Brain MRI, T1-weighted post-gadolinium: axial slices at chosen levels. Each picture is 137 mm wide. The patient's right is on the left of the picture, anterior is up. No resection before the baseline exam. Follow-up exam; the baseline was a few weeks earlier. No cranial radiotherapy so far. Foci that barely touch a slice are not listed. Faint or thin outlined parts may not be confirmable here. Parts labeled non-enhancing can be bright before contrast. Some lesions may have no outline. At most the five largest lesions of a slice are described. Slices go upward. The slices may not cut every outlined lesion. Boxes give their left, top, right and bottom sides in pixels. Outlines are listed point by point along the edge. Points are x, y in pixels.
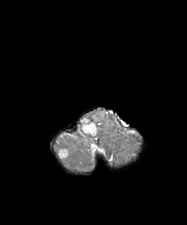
Slice 1: Metastasis in the right cerebellar hemisphere, 10 × 9 mm, outline (60, 148) (68, 148) (69, 149) (70, 154) (68, 158) (66, 158) (64, 160) (59, 159) (57, 156) (57, 151); enhancing metastasis in the right medial cerebellum, 16 × 10 mm, outline (83, 118) (89, 119) (96, 125) (96, 136) (92, 136) (90, 133) (84, 133) (81, 123); enhancing mass in the left cerebellar hemisphere, 3 mm, box left=130, top=130, right=134, bottom=133.
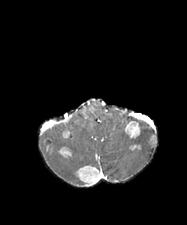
Slice 2: Faint lesion in the right cerebellar hemisphere, 11 × 7 mm, outline (47, 138) (50, 138) (52, 140) (51, 142) (52, 142) (51, 146) (53, 148) (52, 153) (49, 151) (46, 152) (43, 144) (43, 141); enhancing mass in the right cerebellar hemisphere, 37 × 16 mm in two parts, parts at outline (63, 146) (66, 146) (72, 150) (73, 152) (72, 158) (63, 158) (61, 155) (59, 155) (57, 152) and outline (86, 165) (96, 167) (100, 172) (100, 179) (93, 184) (81, 182) (76, 177) (77, 170); metastasis in the right cerebellar hemisphere, 10 × 8 mm, outline (65, 130) (69, 130) (73, 132) (74, 139) (63, 139) (62, 138) (62, 131); metastasis in the left cerebellar hemisphere, 22 × 14 mm in two parts, parts at outline (131, 121) (138, 122) (141, 126) (141, 134) (136, 139) (129, 139) (129, 137) (124, 132) (126, 125) and outline (131, 144) (140, 144) (141, 150) (135, 150) (134, 151) (129, 150) (129, 146); enhancing mass in the left cerebellar hemisphere, 7 × 5 mm, outline (152, 134) (157, 139) (155, 145) (148, 142).
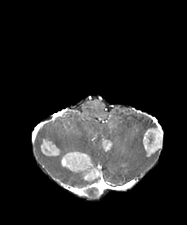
Slice 3: Metastatic lesion in the right cerebellar hemisphere, 16 × 12 mm, outline (43, 139) (53, 141) (53, 143) (59, 148) (58, 156) (48, 157) (41, 152) (40, 145); enhancing lesion in the right cerebellar hemisphere, 32 × 20 mm, outline (72, 151) (90, 155) (93, 163) (101, 172) (101, 177) (87, 182) (80, 174) (63, 168) (60, 163) (62, 156); enhancing lesion in the left medial cerebellum, 9 × 8 mm, outline (104, 140) (110, 140) (112, 142) (113, 144) (111, 150) (105, 151) (102, 148) (102, 141); lesion near the tentorium on the left, 4 mm, box left=122, top=163, right=127, bottom=168; enhancing metastasis in the left cerebellar hemisphere, 23 × 16 mm, outline (151, 126) (160, 128) (164, 146) (147, 158) (142, 138).
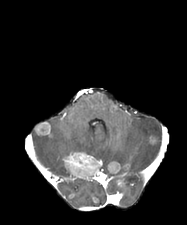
Slice 4: Metastatic lesion in the right posterior fossa, 16 × 12 mm, outline (42, 122) (48, 122) (51, 125) (51, 132) (54, 134) (53, 139) (47, 136) (40, 137) (35, 133) (35, 127); enhancing metastasis in the right cerebellar hemisphere, 30 × 20 mm, outline (71, 151) (84, 151) (93, 155) (99, 160) (101, 159) (103, 166) (95, 175) (73, 176) (67, 172) (62, 162) (62, 158); enhancing nodule near the midline, 5 × 4 mm, outline (93, 197) (96, 197) (98, 199) (98, 203) (93, 202); enhancing metastasis near the tentorium on the left, 21 × 18 mm, outline (112, 161) (117, 161) (122, 165) (126, 163) (131, 164) (131, 168) (126, 177) (126, 186) (123, 188) (117, 187) (117, 179) (119, 178) (119, 175) (124, 172) (121, 170) (117, 174) (111, 174) (107, 170) (107, 165); faint lesion in the left cerebellar hemisphere, 10 × 9 mm, outline (150, 134) (155, 134) (158, 136) (158, 144) (155, 146) (151, 146) (146, 143) (146, 138) (seven outlined lesions in all).
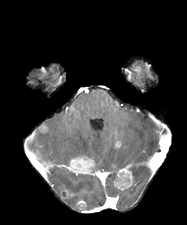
Slice 5: Metastatic lesion in the right posterior fossa, 9 × 8 mm, outline (43, 123) (49, 126) (49, 131) (47, 134) (41, 134) (38, 131) (38, 127); centrally non-enhancing metastasis near the tentorium on the right, 10 × 5 mm in two parts, parts at outline (63, 191) (68, 192) (68, 196) (66, 198) (62, 198) (61, 195) and outline (71, 193) (74, 193) (75, 195) (71, 197) (70, 196); enhancing lesion in the right cerebellar hemisphere, 23 × 14 mm, outline (77, 155) (86, 155) (100, 163) (92, 172) (75, 172) (69, 168) (69, 160); metastatic lesion in the right occipital lobe, 7 × 6 mm, outline (81, 198) (86, 201) (86, 206) (83, 208) (78, 206) (78, 202); enhancing lesion near the tentorium on the left, 24 × 17 mm, outline (112, 164) (116, 164) (118, 169) (129, 168) (133, 174) (134, 183) (136, 186) (122, 192) (117, 189) (114, 185) (117, 174) (116, 171) (111, 168) (eight outlined lesions in all).
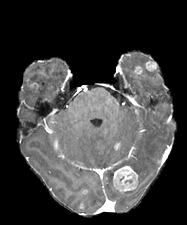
Slice 6: Enhancing metastasis in the right temporal lobe, 7 × 6 mm, outline (35, 82) (38, 84) (38, 90) (37, 91) (34, 89) (31, 90) (31, 84); metastatic lesion in the right occipital lobe, 7 × 6 mm, outline (82, 199) (86, 204) (85, 208) (79, 208) (78, 207) (78, 202); metastasis near the tentorium on the left, 21 × 20 mm, outline (124, 166) (130, 166) (139, 175) (139, 184) (134, 191) (121, 193) (115, 189) (112, 179) (115, 171); enhancing metastasis in the left cerebellar hemisphere, 6 × 5 mm, outline (117, 143) (120, 143) (121, 147) (118, 150) (115, 150) (114, 149) (114, 145); metastasis in the left temporal lobe, 18 × 9 mm in two parts, parts at outline (138, 65) (144, 68) (144, 72) (141, 75) (137, 75) (134, 73) (135, 67) and outline (149, 60) (155, 61) (158, 64) (157, 69) (154, 72) (148, 72) (145, 68) (145, 63) (seven outlined lesions in all).
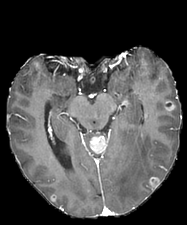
Slice 7: Metastasis in the right parieto-occipital region, 6 × 6 mm, outline (54, 194) (58, 197) (56, 202) (50, 200) (50, 196); metastasis in the posterior fossa, near the midline, 14 × 13 mm, outline (93, 136) (105, 137) (107, 147) (101, 154) (96, 154) (90, 149) (89, 144); poorly enhancing lesion in the left temporal lobe, 3 mm, box left=145, top=114, right=148, bottom=118; enhancing nodule in the left occipital lobe, 9 × 9 mm, outline (151, 176) (161, 179) (156, 190) (147, 183); metastasis in the left temporal lobe, 9 × 8 mm, outline (169, 100) (174, 102) (175, 105) (174, 110) (171, 112) (166, 111) (164, 108) (165, 101) (six outlined lesions in all).
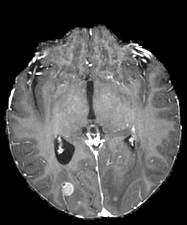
Slice 8: Metastasis in the right parieto-occipital region, 12 × 10 mm, outline (62, 182) (70, 182) (74, 185) (74, 192) (70, 196) (65, 196) (62, 193) (62, 188) (61, 187); metastasis in the left occipital lobe, 4 mm, box left=114, top=196, right=118, bottom=201.
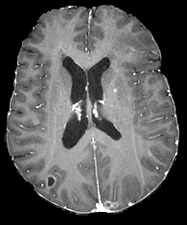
Slice 9: Poorly enhancing lesion in the right parietal lobe, 7 × 6 mm, outline (33, 117) (38, 117) (39, 119) (38, 125) (33, 124); faint lesion in the right parietal lobe, 11 × 10 mm, outline (49, 174) (54, 175) (58, 180) (55, 187) (52, 189) (47, 189) (45, 186) (45, 178); enhancing nodule in the left parieto-occipital region, 11 × 7 mm, outline (107, 200) (112, 202) (117, 202) (119, 203) (119, 206) (117, 208) (111, 208) (107, 210) (104, 207) (104, 202); enhancing metastasis in the left subinsular region, 5 mm, box left=113, top=88, right=118, bottom=93; metastasis in the left temporoparietal region, 3 mm, box left=148, top=151, right=150, bottom=155.
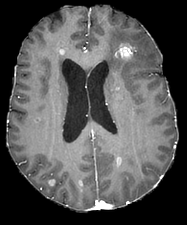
Slice 10: Faint lesion in the right parietal lobe, 5 × 5 mm, outline (35, 117) (39, 117) (40, 122) (38, 123) (34, 122); enhancing metastasis in the right parietal lobe, 7 × 6 mm, outline (50, 179) (57, 180) (54, 187) (47, 186); enhancing nodule in the right frontal lobe, 5 × 4 mm, outline (59, 49) (63, 49) (66, 54) (60, 56); metastatic lesion in the left frontal lobe, 18 × 13 mm, outline (121, 43) (129, 43) (136, 50) (138, 49) (134, 53) (130, 59) (116, 58) (115, 51) (119, 48); metastasis in the left parietal lobe, 9 × 5 mm, outline (118, 156) (122, 158) (122, 164) (118, 168) (116, 167) (116, 159) (eight outlined lesions in all).
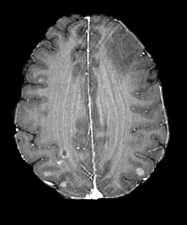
Slice 11: Metastasis in the right parietal lobe, 5 × 4 mm, outline (45, 171) (50, 172) (51, 175) (50, 176) (45, 176) (44, 175); lesion in the right frontoparietal region, 14 × 9 mm, outline (62, 148) (67, 148) (70, 152) (70, 156) (69, 158) (64, 160) (61, 165) (58, 165) (57, 162) (62, 159) (59, 157) (59, 151); enhancing lesion in the right parietal lobe, 6 × 4 mm, outline (62, 182) (66, 182) (66, 187) (61, 187) (59, 184); metastasis in the left parietal lobe, 3 mm, box left=117, top=184, right=121, bottom=188; enhancing nodule in the left parietal lobe, 8 × 6 mm, outline (136, 168) (142, 168) (146, 174) (139, 177) (six outlined lesions in all).
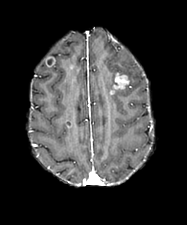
Slice 12: Enhancing metastasis in the right frontal lobe, 9 × 8 mm, outline (49, 56) (53, 56) (57, 60) (56, 64) (49, 68) (45, 65) (45, 58); poorly enhancing lesion in the right frontal lobe, 7 × 6 mm, outline (67, 120) (72, 121) (73, 123) (71, 129) (68, 129) (65, 125); enhancing metastasis in the right frontal lobe, 5 × 5 mm, outline (70, 64) (75, 65) (73, 70) (69, 69); metastasis in the left frontal lobe, 20 × 12 mm, outline (117, 73) (126, 74) (129, 78) (129, 85) (127, 86) (125, 90) (117, 90) (115, 94) (110, 96) (109, 92) (110, 90) (113, 89) (113, 85) (116, 83) (115, 83) (115, 75).
Outlined metastases on these slices: 46. The largest by volume lies in the right cerebellar hemisphere and measures 37 × 16 mm.